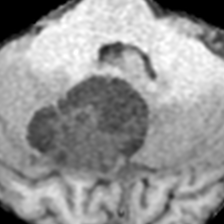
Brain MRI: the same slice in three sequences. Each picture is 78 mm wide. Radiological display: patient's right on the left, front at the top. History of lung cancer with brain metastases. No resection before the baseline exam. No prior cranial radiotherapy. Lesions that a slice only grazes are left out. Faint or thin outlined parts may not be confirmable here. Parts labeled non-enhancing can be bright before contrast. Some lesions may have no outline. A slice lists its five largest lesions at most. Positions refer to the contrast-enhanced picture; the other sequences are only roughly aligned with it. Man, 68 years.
Pre-contrast T1-weighted image.
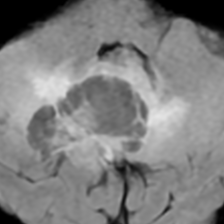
FLAIR image.
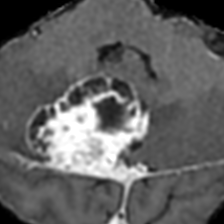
Contrast-enhanced T1-weighted image.
- There is an enhancing metastasis in the medial cerebellum, mostly on the right, measuring 44 × 36 mm. It is partly non-enhancing. Edema of 62 × 36 mm is outlined next to it on this slice.